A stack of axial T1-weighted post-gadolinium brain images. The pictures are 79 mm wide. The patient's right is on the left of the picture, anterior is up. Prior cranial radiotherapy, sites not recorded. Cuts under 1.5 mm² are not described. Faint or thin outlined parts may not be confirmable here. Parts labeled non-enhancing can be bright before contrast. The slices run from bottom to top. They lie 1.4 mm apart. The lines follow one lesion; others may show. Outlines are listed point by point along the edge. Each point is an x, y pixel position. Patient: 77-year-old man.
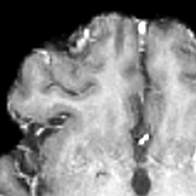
Slice 1: the lesion has no outline here.
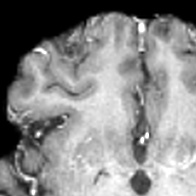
Slice 2: 7 × 4 mm, faint, outline 64,76 69,76 74,81 74,91 69,91 69,88 64,82.
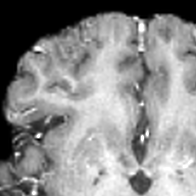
Slice 3: 9 × 9 mm, with a non-enhancing core, outline 62,74 74,76 76,80 76,91 72,95 62,95 57,91 58,77.
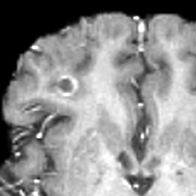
Slice 4: 11 × 10 mm, with a non-enhancing core, outline 62,74 72,74 79,81 80,89 74,95 67,97 57,93 57,76.
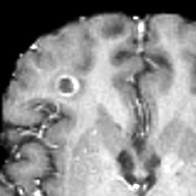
Slice 5: 11 × 10 mm, with a non-enhancing core, outline 62,74 74,76 80,84 79,91 66,99 62,95 59,95 55,88 57,76.
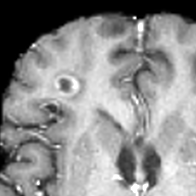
Slice 6: 9 × 8 mm, with a non-enhancing core, outline 59,76 73,77 76,82 76,92 74,94 62,95 57,91 55,83.
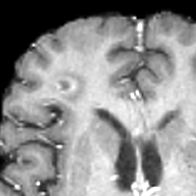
Slice 7: 8 × 7 mm, faint, outline 60,79 72,79 74,81 74,91 72,93 60,92 57,88.
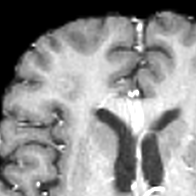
Slice 8: the lesion has no outline here.
Findings: The images show a ring-enhancing metastasis in the right frontal lobe. Overall size: 11 × 10 mm axially, 8 mm craniocaudally; volume 0.43 mL. The non-enhancing core makes up 32% of its volume.